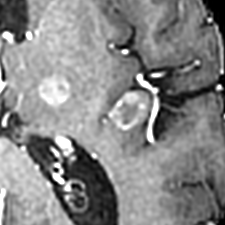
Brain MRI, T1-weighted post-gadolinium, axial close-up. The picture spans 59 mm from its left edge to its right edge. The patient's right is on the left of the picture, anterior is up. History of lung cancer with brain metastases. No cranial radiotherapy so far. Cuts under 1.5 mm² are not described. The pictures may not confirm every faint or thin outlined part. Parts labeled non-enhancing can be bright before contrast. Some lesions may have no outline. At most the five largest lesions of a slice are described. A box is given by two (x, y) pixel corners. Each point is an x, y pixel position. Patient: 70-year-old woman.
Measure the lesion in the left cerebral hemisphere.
About 11 × 9 mm.
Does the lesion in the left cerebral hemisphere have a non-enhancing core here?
Yes, a non-enhancing core is outlined in it.
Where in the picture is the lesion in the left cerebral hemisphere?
Box (111, 93)-(146, 130).